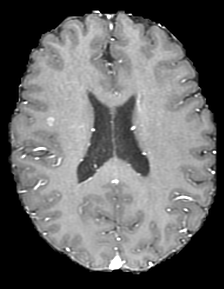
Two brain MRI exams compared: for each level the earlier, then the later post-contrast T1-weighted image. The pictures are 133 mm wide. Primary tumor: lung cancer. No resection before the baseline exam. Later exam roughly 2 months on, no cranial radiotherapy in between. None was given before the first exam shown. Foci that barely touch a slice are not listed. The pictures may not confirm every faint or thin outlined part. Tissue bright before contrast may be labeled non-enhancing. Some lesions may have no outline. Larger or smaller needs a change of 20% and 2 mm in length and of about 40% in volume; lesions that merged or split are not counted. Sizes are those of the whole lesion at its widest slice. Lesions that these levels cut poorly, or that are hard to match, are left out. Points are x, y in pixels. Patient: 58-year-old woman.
Level 1, earlier: lesion in the right frontoparietal region, 7 mm, (50, 120).
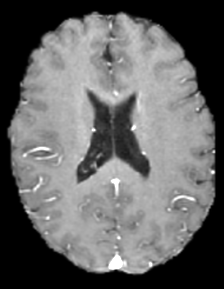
Level 1, later: the lesion in the right frontoparietal region has no outline now; it measured 7 mm.
Outlined metastases on the whole exam: one earlier, none now. Their total volume went from 0.06 to 0 mL. Among the lesions described: one no longer outlined.